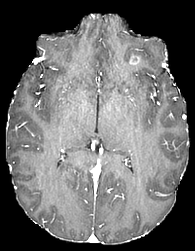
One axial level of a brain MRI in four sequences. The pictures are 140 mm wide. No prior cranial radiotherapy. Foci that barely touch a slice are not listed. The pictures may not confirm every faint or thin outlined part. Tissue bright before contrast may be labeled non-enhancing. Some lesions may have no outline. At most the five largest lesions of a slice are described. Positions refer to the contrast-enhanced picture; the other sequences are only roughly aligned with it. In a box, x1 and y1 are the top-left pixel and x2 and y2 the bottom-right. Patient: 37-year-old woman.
Post-contrast T1-weighted image.
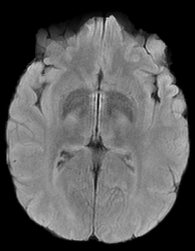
T2 FLAIR image.
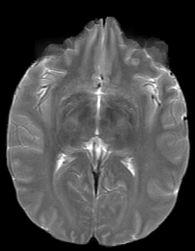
T2-weighted image.
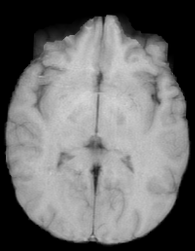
Unenhanced T1-weighted image.
- In the left frontal lobe there is a metastasis, 10 × 8 mm. Its center does not enhance. Position: box x1=128 y1=55 x2=140 y2=65.